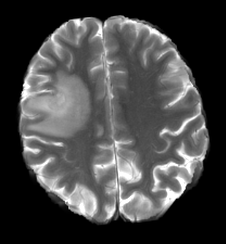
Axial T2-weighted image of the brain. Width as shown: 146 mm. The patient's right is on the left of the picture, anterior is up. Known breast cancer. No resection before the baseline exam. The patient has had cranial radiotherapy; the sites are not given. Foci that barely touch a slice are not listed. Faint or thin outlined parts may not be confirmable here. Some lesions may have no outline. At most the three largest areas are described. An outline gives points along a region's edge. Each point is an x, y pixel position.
A lesion of 14 × 11 mm in the right frontal lobe has surrounding bright signal, in keeping with edema, over 48 × 40 mm. Extent of the bright signal: outline 57,69 79,75 88,86 91,96 91,112 86,125 69,137 47,135 26,128 29,121 40,117 39,113 28,111 24,107 24,102 30,97 52,91 48,98 48,104 53,108 60,108 66,99 63,90 53,88.